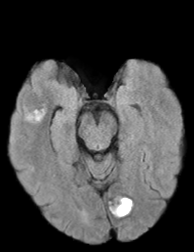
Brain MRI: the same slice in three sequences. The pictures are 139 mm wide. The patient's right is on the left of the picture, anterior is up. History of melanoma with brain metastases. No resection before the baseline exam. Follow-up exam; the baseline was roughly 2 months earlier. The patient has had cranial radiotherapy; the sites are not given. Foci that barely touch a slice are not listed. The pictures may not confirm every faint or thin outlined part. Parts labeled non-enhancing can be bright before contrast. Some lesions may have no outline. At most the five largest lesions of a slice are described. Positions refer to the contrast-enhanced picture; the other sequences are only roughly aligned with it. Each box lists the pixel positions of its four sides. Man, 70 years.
FLAIR image.
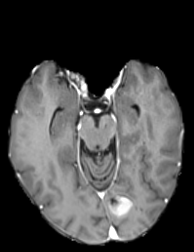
Post-contrast T1-weighted image.
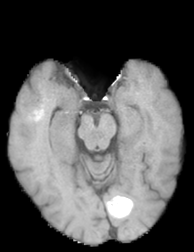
Unenhanced T1-weighted image.
Findings: Two metastases lie at this level. A lesion in the right temporal lobe measures 12 × 9 mm. It has a part labeled non-enhancing. In the picture: box left=32, top=108, right=45, bottom=123. A lesion near the tentorium on the left measures 21 × 18 mm. It has a part labeled non-enhancing. No surrounding edema is seen on this slice. In the picture: box left=106, top=194, right=134, bottom=218.
Impression: Multiple brain metastases.